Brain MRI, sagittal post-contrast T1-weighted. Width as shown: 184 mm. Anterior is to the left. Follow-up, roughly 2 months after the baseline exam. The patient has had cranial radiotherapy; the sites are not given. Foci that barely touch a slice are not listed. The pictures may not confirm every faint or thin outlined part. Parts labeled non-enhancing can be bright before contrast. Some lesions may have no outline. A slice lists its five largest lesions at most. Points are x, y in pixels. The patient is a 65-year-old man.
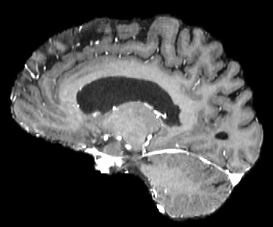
{"lesion 1": "enhancing metastasis in the left deep gray matter, 7 × 5 mm; (97, 112)"}